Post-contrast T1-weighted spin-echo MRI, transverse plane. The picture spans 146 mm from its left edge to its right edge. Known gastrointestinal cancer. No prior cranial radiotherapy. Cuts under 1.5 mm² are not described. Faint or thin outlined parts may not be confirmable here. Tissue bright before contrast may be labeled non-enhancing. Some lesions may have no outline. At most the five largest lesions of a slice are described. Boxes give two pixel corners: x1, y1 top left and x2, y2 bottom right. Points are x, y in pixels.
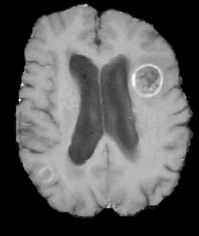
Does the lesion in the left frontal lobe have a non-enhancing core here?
Yes, a non-enhancing core is outlined in it.
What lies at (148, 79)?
A largely non-enhancing metastasis, 24 × 23 mm, lies in the left frontal lobe. It is ring-enhancing.